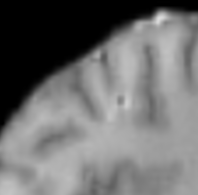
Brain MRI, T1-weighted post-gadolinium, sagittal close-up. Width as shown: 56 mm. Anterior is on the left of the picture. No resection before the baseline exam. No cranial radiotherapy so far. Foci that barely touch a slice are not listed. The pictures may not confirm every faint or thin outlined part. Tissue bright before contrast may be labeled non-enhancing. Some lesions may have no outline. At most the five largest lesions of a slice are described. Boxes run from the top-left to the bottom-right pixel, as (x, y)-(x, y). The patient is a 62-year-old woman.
A faint lesion in the left frontal lobe measures 12 × 7 mm. In the picture: box (107, 88)-(132, 123).